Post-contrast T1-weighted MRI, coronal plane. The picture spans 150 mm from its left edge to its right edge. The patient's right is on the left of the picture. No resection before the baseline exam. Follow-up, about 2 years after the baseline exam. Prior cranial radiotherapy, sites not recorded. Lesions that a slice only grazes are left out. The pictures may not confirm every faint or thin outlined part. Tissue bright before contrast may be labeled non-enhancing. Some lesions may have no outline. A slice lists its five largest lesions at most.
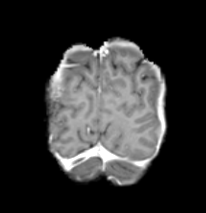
{"outlined lesions": 2, "lesion 1": "sheet-like enhancing lesion over the right cerebral hemisphere, 52 mm from end to end in two parts", "lesion 2": "sheet-like enhancing lesion over the left cerebral hemisphere, 87 mm from end to end in three parts"}